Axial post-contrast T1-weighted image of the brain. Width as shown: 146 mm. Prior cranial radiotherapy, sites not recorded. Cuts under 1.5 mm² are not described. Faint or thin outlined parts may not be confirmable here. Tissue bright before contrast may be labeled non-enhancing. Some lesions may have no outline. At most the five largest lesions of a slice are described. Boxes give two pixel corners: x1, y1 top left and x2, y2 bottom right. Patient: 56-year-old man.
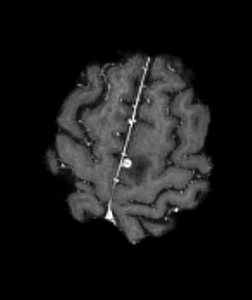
In the paramedian frontal region there is an enhancing metastasis, 7 × 7 mm. Position: box x1=122 y1=158 x2=133 y2=169.